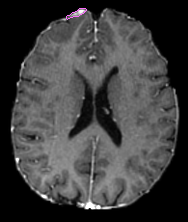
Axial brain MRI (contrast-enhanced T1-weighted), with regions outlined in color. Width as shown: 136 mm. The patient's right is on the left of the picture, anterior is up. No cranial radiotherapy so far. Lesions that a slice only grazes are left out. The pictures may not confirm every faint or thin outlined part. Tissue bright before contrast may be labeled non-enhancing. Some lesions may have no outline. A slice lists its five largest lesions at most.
Magenta: tumor.
There is a thin, surface-based enhancing metastasis over the right frontal region, measuring 15 mm long and up to 3 mm thick.